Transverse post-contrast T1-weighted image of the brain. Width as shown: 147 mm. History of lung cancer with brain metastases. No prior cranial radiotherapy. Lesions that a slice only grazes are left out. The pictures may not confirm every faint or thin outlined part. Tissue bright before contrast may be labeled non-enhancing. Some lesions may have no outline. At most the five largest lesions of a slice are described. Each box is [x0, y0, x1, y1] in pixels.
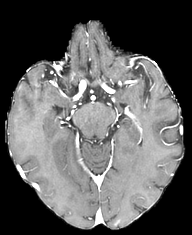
Two lesions are outlined on this slice. An enhancing metastasis, 2 mm, lies in the right frontal lobe. Location in the picture: box [73, 73, 75, 75]. There is an enhancing lesion in the left occipital region, measuring 7 × 4 mm. Location in the picture: box [114, 219, 120, 226].